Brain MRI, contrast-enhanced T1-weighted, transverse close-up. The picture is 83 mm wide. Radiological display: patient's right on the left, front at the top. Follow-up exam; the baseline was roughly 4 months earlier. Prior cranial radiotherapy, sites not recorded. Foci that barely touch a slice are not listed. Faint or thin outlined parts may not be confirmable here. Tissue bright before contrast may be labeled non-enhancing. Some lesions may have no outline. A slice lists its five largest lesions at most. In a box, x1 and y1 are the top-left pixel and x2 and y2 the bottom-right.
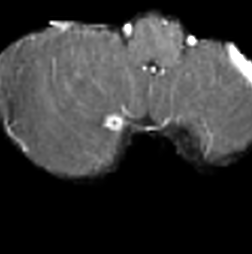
{"lesion 1": "enhancing lesion in the right medial cerebellum, 8 × 6 mm; box x1=102 y1=115 x2=124 y2=131"}